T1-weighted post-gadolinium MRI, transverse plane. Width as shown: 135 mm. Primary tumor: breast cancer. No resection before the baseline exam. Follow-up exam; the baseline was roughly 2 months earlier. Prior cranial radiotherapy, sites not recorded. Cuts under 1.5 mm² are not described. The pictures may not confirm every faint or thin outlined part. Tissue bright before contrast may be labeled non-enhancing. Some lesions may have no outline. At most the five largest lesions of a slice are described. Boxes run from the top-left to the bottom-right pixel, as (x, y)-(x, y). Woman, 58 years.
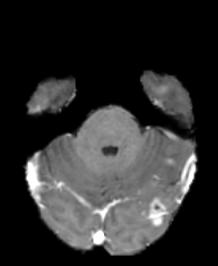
Findings: Near the tentorium on the left there is an enhancing mass, 22 × 17 mm in two parts. It has a part labeled non-enhancing. In the picture: parts at box (141, 213)-(145, 217) and box (147, 192)-(170, 228).
Impression: Metastasis near the tentorium on the left.